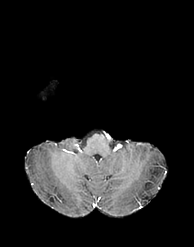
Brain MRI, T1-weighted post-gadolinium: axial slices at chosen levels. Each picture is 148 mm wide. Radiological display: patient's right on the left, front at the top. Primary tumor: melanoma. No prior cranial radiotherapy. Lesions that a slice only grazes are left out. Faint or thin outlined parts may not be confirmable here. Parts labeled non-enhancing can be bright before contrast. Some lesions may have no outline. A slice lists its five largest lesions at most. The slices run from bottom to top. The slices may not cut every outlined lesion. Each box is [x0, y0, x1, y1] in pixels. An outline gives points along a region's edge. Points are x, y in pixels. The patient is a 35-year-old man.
Slice 1: No metastasis is outlined at this level.
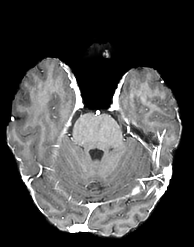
Slice 2: No lesion marked on this slice.
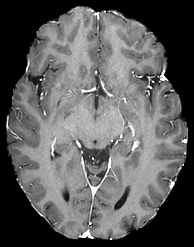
Slice 3: No metastasis recorded here.
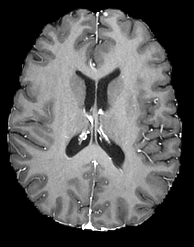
Slice 4: Metastasis in the paramedian frontal region, 5 mm, box [103, 12, 108, 16].
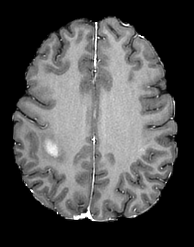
Slice 5: Metastatic lesion in the right frontoparietal region, 19 × 11 mm, outline 44,140 56,144 62,150 62,158 54,158 50,154 47,156 42,149.
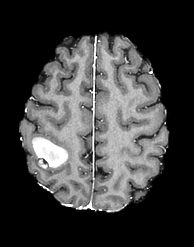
Slice 6: Metastasis in the right frontoparietal region, 32 × 21 mm, outline 37,137 46,138 64,148 69,154 68,161 57,169 49,166 45,169 39,166 39,159 32,144 32,139.
Two metastases are outlined on this exam, with a total volume of 8.4 mL. The largest by volume, 32 × 21 mm, is in the right frontoparietal region.